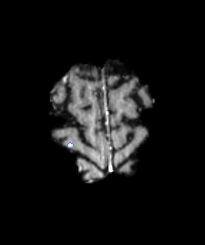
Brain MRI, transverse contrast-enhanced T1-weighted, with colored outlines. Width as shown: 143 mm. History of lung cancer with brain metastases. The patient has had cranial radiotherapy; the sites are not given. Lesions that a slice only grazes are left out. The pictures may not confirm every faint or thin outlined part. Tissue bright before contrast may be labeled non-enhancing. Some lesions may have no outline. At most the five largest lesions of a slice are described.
Blue: tumor.
There is an enhancing metastasis in the right frontoparietal region, measuring 4 mm.